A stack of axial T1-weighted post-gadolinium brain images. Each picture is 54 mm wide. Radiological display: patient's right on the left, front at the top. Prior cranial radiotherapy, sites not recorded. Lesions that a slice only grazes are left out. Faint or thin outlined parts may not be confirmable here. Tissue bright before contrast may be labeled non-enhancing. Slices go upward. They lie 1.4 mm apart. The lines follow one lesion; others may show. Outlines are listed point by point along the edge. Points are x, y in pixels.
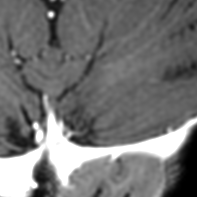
Slice 1: the lesion has no outline here.
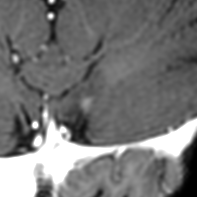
Slice 2: 5 × 4 mm, faint, outline (82, 95) (95, 98) (88, 115) (77, 107).
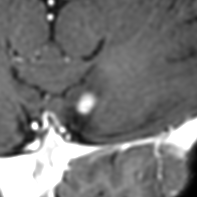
Slice 3: 7 × 6 mm, outline (85, 90) (96, 95) (97, 108) (79, 115) (75, 102).
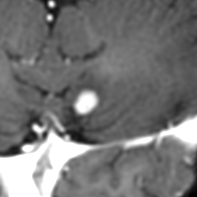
Slice 4: 9 × 7 mm, outline (86, 88) (95, 91) (101, 101) (89, 116) (80, 117) (73, 113) (73, 98).
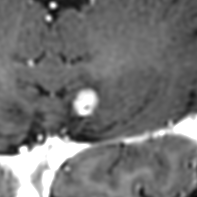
Slice 5: 9 × 8 mm, outline (83, 87) (94, 88) (102, 97) (90, 118) (72, 113) (72, 97).
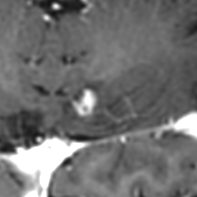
Slice 6: 8 × 8 mm, outline (86, 88) (95, 90) (99, 105) (90, 117) (80, 117) (73, 110) (71, 94).
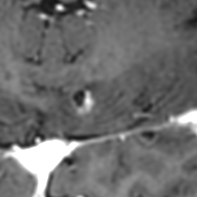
Slice 7: 9 × 7 mm, with a non-enhancing core, outline (74, 86) (90, 91) (96, 99) (96, 106) (90, 114) (77, 114) (69, 102) (68, 95).
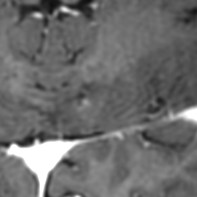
Slice 8: 6 × 6 mm, with a non-enhancing core, outline (74, 91) (88, 91) (91, 94) (90, 109) (78, 112) (73, 108).
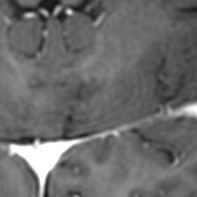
Slice 9: the lesion has no outline here.
- There is an enhancing lesion in the left cerebellar hemisphere.
- It measures 9 × 8 mm in the axial plane and 10 mm in total height, with a volume of 0.33 mL.
- About 9% of the lesion does not enhance.